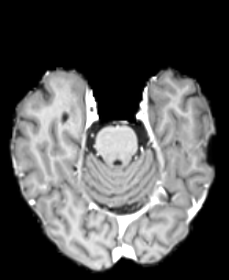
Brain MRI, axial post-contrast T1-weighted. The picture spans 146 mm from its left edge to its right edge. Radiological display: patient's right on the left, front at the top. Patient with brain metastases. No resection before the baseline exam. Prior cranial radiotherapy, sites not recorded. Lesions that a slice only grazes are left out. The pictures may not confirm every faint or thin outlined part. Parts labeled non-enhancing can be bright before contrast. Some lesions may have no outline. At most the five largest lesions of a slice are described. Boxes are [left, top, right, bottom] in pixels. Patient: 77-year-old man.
Enhancement along the surgical cavity in the right temporal lobe measures 6 × 4 mm. In the picture: box [38, 185, 47, 190].